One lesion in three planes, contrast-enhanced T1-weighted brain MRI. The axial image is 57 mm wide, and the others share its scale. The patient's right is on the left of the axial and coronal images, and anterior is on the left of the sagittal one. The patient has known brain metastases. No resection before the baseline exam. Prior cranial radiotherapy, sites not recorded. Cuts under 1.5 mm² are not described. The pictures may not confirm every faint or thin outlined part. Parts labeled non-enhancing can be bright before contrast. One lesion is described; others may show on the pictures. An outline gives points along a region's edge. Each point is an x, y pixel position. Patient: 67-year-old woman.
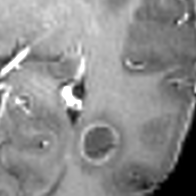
Axial: 15 × 13 mm, faint, outline 92,120 107,120 120,133 120,150 104,166 85,166 76,152 81,128.
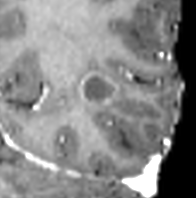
Coronal: 13 × 10 mm, faint, outline 93,71 112,74 120,82 120,97 114,103 91,106 77,98 76,83 83,75.
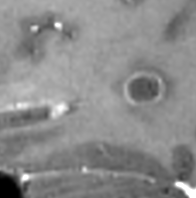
Sagittal: 14 × 11 mm, faint, outline 138,71 160,74 166,80 165,105 134,106 120,97 120,85 127,75.
Findings: There is a ring-enhancing metastasis in the left cerebral hemisphere. It measures 15 × 13 mm in the axial plane and 10 mm in total height, with a volume of 0.92 mL. About 32% of the lesion does not enhance.